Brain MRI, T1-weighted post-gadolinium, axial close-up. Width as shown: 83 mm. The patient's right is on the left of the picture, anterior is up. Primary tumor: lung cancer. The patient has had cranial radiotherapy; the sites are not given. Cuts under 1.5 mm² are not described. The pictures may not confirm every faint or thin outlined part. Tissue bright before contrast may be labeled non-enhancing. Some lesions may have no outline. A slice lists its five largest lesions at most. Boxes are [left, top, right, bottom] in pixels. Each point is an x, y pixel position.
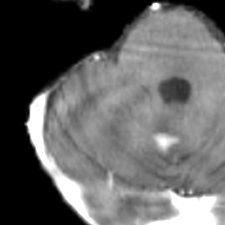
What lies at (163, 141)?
In the right medial cerebellum there is an enhancing nodule, 10 × 8 mm.
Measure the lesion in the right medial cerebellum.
About 10 × 8 mm.